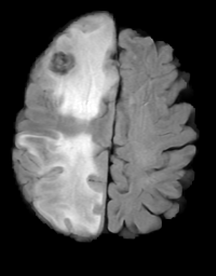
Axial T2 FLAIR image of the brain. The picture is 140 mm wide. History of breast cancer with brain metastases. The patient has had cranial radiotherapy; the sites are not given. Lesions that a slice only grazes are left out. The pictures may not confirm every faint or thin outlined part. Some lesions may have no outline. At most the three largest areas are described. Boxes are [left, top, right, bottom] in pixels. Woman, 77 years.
{"edema 1": "81 × 56 mm; box [18, 132, 105, 234]", "edema 2": "72 × 50 mm in the right frontal lobe; box [42, 15, 118, 124]"}